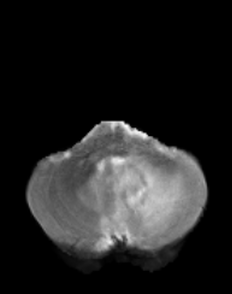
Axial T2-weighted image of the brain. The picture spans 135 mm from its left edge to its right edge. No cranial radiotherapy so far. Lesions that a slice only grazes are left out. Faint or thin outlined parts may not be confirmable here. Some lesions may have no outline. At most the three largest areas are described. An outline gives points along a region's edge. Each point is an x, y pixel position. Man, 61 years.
Bright signal of 70 × 53 mm borders the surgical cavity in the left cerebellar hemisphere. Extent of the bright signal: outline 135,158 187,161 199,170 204,183 204,198 188,229 163,246 140,246 128,237 107,232 106,217 118,212 113,189 110,195 96,198 97,207 89,205 84,196 86,190 96,189 97,177 113,184 118,170, leaving out outline 142,190 155,194 156,199 153,201 152,209 147,215 141,218 134,217 131,212 130,199.